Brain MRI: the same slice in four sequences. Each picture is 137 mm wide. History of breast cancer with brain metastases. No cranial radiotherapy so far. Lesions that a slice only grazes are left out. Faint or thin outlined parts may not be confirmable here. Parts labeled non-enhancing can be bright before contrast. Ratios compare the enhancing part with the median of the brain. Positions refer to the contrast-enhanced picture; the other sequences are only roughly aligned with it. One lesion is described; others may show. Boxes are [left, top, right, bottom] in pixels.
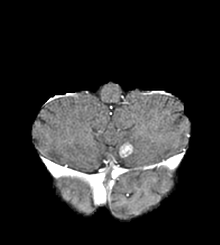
Post-contrast T1-weighted image.
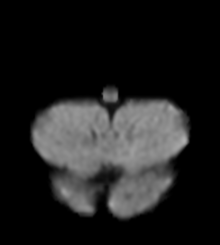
Diffusion-weighted image.
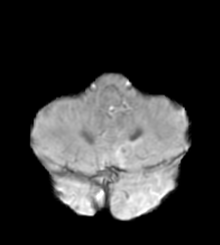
Susceptibility-weighted image.
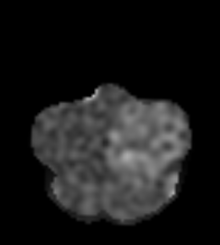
ASL perfusion image.
There is an enhancing lesion in the left cerebellar hemisphere, measuring 12 × 9 mm. Position: box [119, 141, 134, 158]. There is no marked susceptibility signal loss in it. The ASL signal of the enhancing part is about 1.1 times that of brain.